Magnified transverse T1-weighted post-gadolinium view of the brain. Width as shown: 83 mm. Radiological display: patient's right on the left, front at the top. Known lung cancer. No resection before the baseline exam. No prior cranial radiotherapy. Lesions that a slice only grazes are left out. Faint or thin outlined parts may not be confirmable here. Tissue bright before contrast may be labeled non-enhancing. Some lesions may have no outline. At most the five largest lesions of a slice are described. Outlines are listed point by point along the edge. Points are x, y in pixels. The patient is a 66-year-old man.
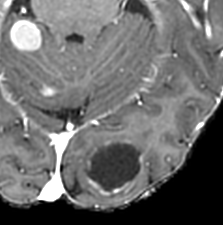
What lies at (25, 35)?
There is a metastatic lesion near the tentorium on the right, measuring 14 × 12 mm. It has a part labeled non-enhancing.
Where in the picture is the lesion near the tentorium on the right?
Outline 17,20 31,20 41,30 43,45 39,52 24,54 13,46 9,32.
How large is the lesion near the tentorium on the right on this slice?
About 14 × 12 mm.